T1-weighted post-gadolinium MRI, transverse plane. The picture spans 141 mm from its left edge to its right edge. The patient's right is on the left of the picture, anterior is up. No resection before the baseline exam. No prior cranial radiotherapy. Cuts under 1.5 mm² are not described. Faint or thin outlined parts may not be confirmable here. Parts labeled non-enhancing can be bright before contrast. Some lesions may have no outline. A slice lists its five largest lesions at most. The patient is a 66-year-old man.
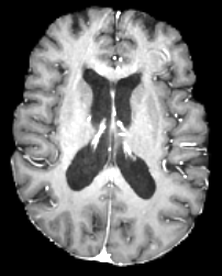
- This slice shows two metastases.
- An enhancing lesion, 3 mm, lies in the right parieto-occipital region.
- An enhancing nodule in the left parieto-occipital region measures 5 mm.